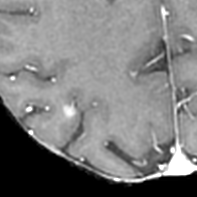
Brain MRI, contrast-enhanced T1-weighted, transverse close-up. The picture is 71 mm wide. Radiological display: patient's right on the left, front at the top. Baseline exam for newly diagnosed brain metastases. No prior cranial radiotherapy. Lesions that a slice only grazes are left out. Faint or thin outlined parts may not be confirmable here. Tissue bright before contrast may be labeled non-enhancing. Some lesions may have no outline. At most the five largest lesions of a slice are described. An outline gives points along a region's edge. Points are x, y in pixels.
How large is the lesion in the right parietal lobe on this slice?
About 6 × 5 mm.
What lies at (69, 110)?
There is an enhancing lesion in the right parietal lobe, measuring 6 × 5 mm.
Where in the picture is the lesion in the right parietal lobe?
Outline (66, 103) (74, 105) (77, 112) (71, 118) (66, 118) (62, 112) (62, 107).